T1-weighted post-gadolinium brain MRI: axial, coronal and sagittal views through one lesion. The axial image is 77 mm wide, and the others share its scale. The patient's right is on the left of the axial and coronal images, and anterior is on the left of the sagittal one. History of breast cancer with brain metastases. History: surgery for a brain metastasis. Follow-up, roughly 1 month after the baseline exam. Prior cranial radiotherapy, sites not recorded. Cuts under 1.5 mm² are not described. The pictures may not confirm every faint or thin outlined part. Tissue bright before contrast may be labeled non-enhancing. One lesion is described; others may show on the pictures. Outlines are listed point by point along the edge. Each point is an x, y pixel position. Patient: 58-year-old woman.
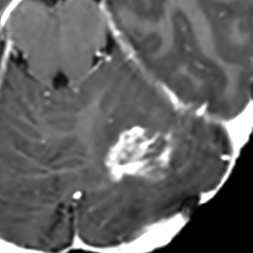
Axial: 24 × 19 mm in two parts, parts at outline (136, 125) (143, 127) (150, 138) (153, 138) (157, 132) (162, 135) (149, 146) (150, 151) (145, 156) (150, 160) (149, 164) (160, 170) (164, 178) (153, 180) (140, 175) (128, 175) (111, 182) (106, 170) (106, 152) (117, 141) (121, 131) and outline (165, 131) (173, 132) (175, 143) (173, 145) (170, 166) (168, 168) (160, 168) (158, 158) (168, 144) (163, 137).
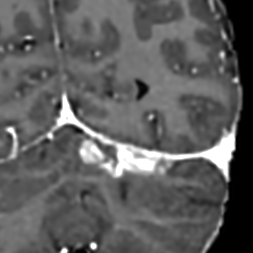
Coronal: 29 mm long and up to 7 mm thick, outline (84, 140) (94, 143) (101, 150) (103, 161) (115, 161) (117, 147) (120, 145) (134, 152) (134, 156) (153, 154) (160, 157) (161, 163) (172, 161) (173, 165) (165, 169) (163, 175) (129, 172) (112, 178) (97, 164) (83, 163) (78, 154) (78, 146).
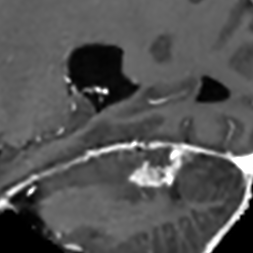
Sagittal: 20 mm long and up to 7 mm thick, outline (175, 147) (187, 150) (189, 156) (179, 170) (175, 184) (163, 185) (161, 189) (139, 189) (127, 180) (141, 159) (147, 161) (150, 168) (168, 167) (172, 162) (170, 154).
- The images show enhancing tissue at the cavity margin near the tentorium on the left.
- It extends over 24 mm in the axial plane and 15 mm in height; volume 2.0 mL.